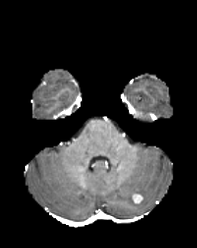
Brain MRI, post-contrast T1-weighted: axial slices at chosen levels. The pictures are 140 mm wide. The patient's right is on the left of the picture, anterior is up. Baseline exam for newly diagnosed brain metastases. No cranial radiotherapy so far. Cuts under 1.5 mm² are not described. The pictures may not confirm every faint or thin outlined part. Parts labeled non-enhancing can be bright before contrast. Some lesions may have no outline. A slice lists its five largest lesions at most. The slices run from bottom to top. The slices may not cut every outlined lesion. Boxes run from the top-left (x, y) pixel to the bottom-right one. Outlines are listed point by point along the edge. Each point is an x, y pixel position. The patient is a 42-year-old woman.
Slice 1: Enhancing lesion in the left cerebellar hemisphere, 9 × 8 mm, outline 132,194 141,194 144,198 141,203 134,203 132,201.
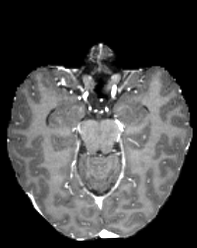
Slice 2: No metastasis recorded here.
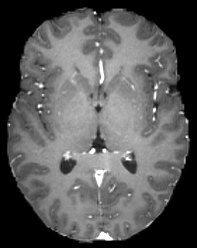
Slice 3: No lesion marked on this slice.
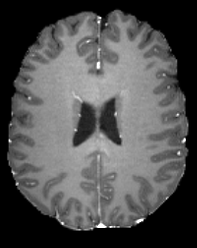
Slice 4: No metastasis is outlined at this level.
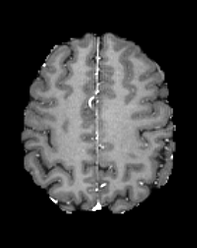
Slice 5: No lesion marked on this slice.
Findings: A single metastasis is outlined in the left cerebellar hemisphere: 9 × 8 mm, 0.22 mL.